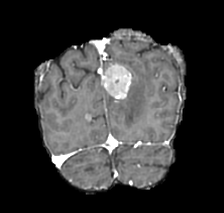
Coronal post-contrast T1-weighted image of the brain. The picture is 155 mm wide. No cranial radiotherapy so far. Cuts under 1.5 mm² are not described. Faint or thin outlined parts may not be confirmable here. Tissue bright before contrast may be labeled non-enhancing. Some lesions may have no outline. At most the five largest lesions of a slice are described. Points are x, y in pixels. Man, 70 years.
Two metastases lie at this level. There is a poorly enhancing lesion in the right occipital lobe, measuring 7 × 5 mm. Position: (89, 117). A metastasis, 28 × 22 mm, lies in the left parieto-occipital region. Location in the picture: (116, 79).